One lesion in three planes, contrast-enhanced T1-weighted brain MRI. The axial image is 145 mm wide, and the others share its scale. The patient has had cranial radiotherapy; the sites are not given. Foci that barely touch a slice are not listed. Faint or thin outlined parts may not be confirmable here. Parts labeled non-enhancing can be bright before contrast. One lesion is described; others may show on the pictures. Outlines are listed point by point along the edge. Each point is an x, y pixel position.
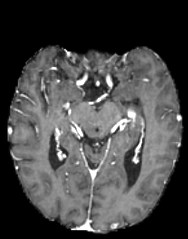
Axial: 8 × 6 mm, outline (115, 222) (119, 222) (118, 229) (111, 230) (111, 224).
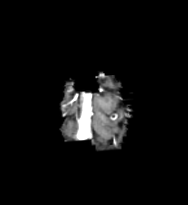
Coronal: 7 × 6 mm, outline (115, 113) (118, 113) (118, 120) (111, 120) (110, 119) (111, 115).
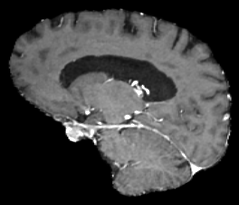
Sagittal: 8 × 5 mm, outline (226, 113) (229, 113) (230, 115) (229, 120) (222, 121) (222, 118).
There is an enhancing lesion in the left occipital lobe. It measures 8 × 6 mm in the axial plane and 6 mm in total height, with a volume of 0.12 mL. About 5% of the lesion does not enhance.